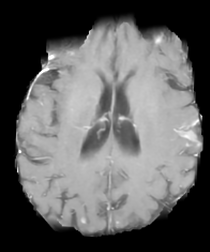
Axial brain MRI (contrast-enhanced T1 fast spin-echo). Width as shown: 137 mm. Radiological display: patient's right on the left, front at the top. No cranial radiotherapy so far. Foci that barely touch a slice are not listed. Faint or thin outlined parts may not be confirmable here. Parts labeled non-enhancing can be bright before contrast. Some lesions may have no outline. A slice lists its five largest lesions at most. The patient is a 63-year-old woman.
There is a metastasis in the left frontoparietal region, measuring 13 × 9 mm in two parts.